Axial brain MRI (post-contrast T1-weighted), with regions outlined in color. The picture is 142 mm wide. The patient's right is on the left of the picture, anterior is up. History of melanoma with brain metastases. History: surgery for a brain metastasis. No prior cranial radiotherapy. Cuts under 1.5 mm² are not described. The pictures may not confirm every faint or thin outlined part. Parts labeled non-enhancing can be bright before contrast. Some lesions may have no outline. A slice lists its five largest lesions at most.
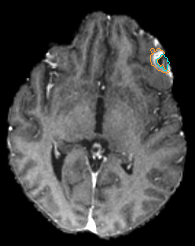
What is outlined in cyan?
A resection cavity of 12 × 8 mm lies in the left frontal lobe.
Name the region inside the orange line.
There is enhancement along the surgical cavity in the left frontal lobe, measuring 21 mm long and up to 5 mm thick.